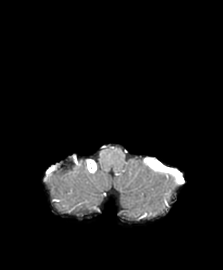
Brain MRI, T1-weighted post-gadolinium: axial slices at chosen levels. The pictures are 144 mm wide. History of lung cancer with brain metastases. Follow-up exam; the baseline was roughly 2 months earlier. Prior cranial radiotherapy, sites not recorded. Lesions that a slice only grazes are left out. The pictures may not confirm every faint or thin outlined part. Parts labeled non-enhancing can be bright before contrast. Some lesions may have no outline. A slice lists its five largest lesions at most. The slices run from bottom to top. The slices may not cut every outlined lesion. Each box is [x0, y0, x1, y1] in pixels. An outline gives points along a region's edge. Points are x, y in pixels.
Slice 1: Enhancing metastasis in the right cerebellar hemisphere, 11 × 8 mm.
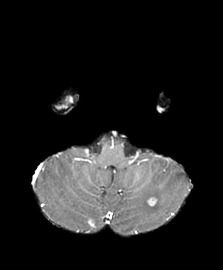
Slice 2: Enhancing nodule in the right cerebellar hemisphere, 8 × 5 mm; enhancing lesion in the left cerebellar hemisphere, 9 × 7 mm.
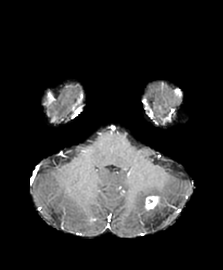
Slice 3: Enhancing metastasis in the right cerebellar hemisphere, 3 mm; enhancing lesion in the left medial cerebellum, 3 mm; metastasis in the left cerebellar hemisphere, 13 × 9 mm.
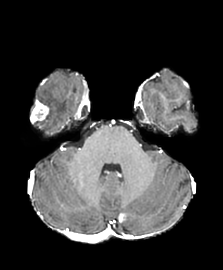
Slice 4: Metastasis in the right temporal lobe, 16 × 13 mm; enhancing lesion in the left medial cerebellum, 7 × 6 mm.
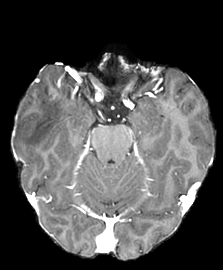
Slice 5: No lesion marked on this slice.
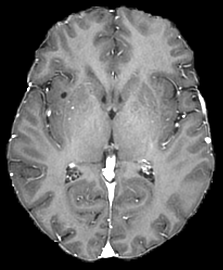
Slice 6: No lesion marked on this slice.
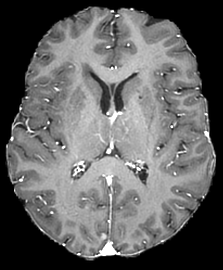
Slice 7: Enhancing nodule in the paramedian occipital region, 6 × 5 mm.
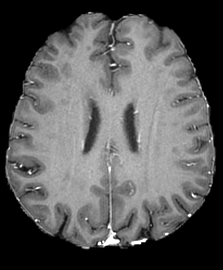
Slice 8: No metastasis recorded here.
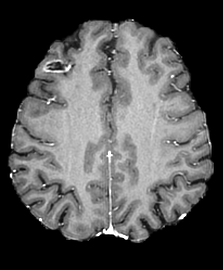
Slice 9: Enhancing tissue at the cavity margin in the right frontal lobe, 19 mm long and up to 4 mm thick; poorly enhancing lesion in the left frontoparietal region, 3 mm, box [196, 129, 200, 132]; surgical cavity in the right frontal lobe, 12 × 6 mm.
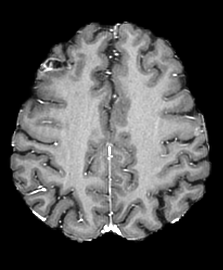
Slice 10: Enhancement along the surgical cavity in the right frontal lobe, 15 mm long and up to 4 mm thick; poorly enhancing lesion in the left frontoparietal region, 7 × 6 mm, box [194, 126, 203, 136]; surgical cavity in the right frontal lobe, 11 × 5 mm.
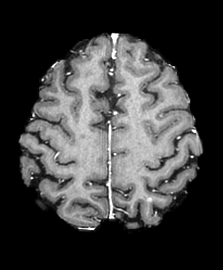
Slice 11: Metastasis in the left parietal lobe, 4 mm.
Nine metastases are outlined on this exam, with a total volume of 2.6 mL. The largest by volume lies in the right temporal lobe and measures 16 × 13 mm. Four lie above the tentorium and five below it. Surgical cavity in the right frontal lobe, 14 × 6 mm, with 0.74 mL of enhancing tissue at its margin.